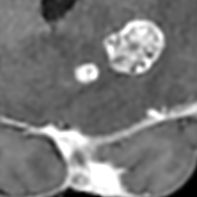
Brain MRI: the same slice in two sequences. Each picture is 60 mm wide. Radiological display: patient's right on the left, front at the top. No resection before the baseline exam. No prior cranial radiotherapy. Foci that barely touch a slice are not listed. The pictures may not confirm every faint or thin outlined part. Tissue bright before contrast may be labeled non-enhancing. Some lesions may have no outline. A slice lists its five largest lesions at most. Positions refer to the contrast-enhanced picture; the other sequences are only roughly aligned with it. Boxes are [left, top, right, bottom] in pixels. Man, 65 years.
Contrast-enhanced T1-weighted image.
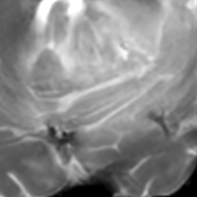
T2-weighted image.
An enhancing metastasis, 9 × 8 mm, lies in the left medial cerebellum. Bright T2/FLAIR signal (edema) of 60 × 40 mm surrounds it. In the picture: box [72, 61, 100, 84]. There is a metastasis in the left posterior fossa, measuring 20 × 17 mm. It is partly non-enhancing. The bright T2/FLAIR signal around it joins that of the neighboring lesion. Location in the picture: box [102, 17, 168, 75].